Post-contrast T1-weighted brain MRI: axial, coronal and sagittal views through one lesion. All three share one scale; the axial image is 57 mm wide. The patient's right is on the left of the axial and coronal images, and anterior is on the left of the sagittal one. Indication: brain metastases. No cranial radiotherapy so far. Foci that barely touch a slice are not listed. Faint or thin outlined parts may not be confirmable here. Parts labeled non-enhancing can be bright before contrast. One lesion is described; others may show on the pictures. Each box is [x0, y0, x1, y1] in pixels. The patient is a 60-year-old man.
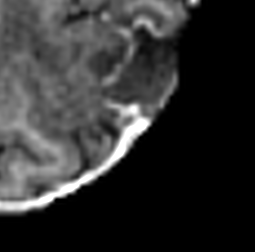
Axial: 8 × 4 mm, box [108, 97, 139, 117].
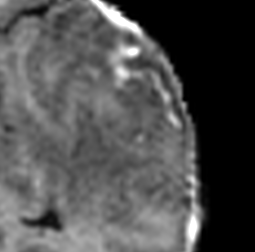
Coronal: 9 × 7 mm, box [109, 45, 139, 83].
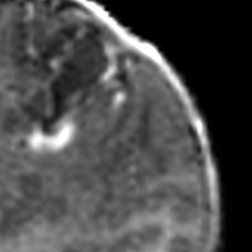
Sagittal: 9 × 4 mm, box [100, 45, 117, 83].
There is enhancement along the surgical cavity in the left parieto-occipital region. It extends over 8 mm in the axial plane and 8 mm in height; volume 0.09 mL.